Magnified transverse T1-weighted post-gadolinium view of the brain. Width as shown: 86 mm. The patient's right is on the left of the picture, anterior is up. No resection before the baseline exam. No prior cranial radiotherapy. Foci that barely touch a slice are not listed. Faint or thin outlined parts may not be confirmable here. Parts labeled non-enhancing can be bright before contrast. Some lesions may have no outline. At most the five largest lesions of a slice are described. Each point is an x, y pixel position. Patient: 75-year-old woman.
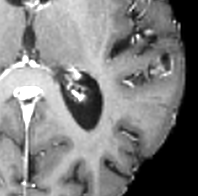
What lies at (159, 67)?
There is an enhancing lesion in the left temporal lobe, measuring 8 × 6 mm in two parts.